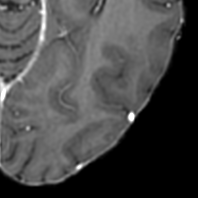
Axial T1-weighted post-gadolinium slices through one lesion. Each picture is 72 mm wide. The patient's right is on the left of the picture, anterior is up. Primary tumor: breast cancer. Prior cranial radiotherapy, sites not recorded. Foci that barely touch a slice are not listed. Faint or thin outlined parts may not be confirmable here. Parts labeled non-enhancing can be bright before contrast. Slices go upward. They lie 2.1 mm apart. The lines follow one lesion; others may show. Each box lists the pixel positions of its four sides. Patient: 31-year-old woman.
Slice 1: the lesion has no outline here.
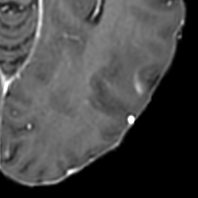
Slice 2: 9 × 5 mm, box left=134, top=73, right=146, bottom=96.
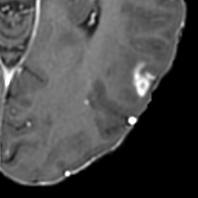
Slice 3: 13 × 9 mm, box left=132, top=61, right=156, bottom=97.
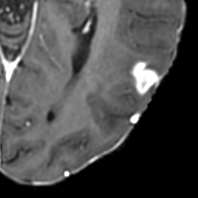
Slice 4: 13 × 11 mm, box left=130, top=61, right=161, bottom=96.
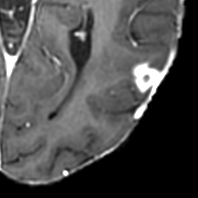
Slice 5: 12 × 12 mm, box left=132, top=61, right=165, bottom=94.
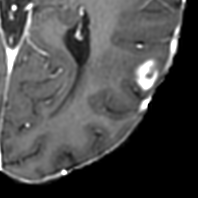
Slice 6: 13 × 10 mm, box left=134, top=57, right=161, bottom=92.
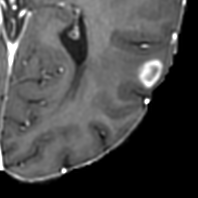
Slice 7: 12 × 9 mm, box left=138, top=57, right=165, bottom=88.
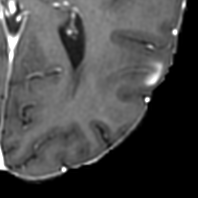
Slice 8: 11 × 7 mm, box left=142, top=61, right=165, bottom=88.
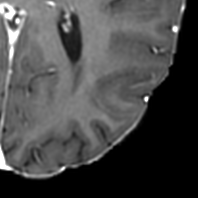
Slice 9: 3 mm, faint, box left=150, top=80, right=157, bottom=84.
The images show a metastasis in the left temporoparietal region. Overall size: 13 × 11 mm axially, 16 mm craniocaudally; volume 1.0 mL.